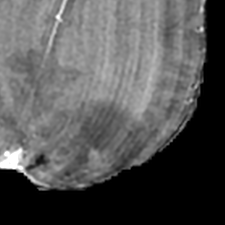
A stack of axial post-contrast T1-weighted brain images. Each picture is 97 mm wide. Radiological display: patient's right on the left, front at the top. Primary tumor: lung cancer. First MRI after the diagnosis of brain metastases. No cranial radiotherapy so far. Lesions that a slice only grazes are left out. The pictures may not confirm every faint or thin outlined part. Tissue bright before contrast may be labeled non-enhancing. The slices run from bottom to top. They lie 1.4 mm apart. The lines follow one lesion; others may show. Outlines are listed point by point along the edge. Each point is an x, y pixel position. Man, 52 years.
Slice 1: the lesion has no outline here.
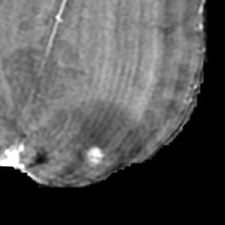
Slice 2: 9 × 8 mm, outline 89,147 100,147 105,154 98,165 90,166 85,162 85,151.
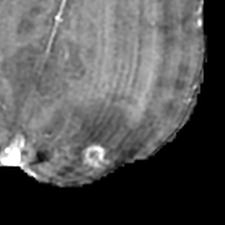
Slice 3: 11 × 11 mm, with a non-enhancing core, outline 90,144 100,144 107,150 105,153 105,162 100,168 94,168 84,163 82,151.
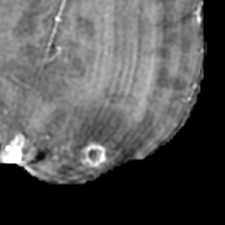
Slice 4: 13 × 12 mm, with a non-enhancing core, outline 91,142 104,145 107,150 107,160 101,168 87,168 80,161 82,149.
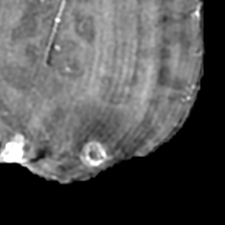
Slice 5: 12 × 12 mm, with a non-enhancing core, outline 92,140 102,144 107,152 108,158 100,168 87,168 80,160 83,146.
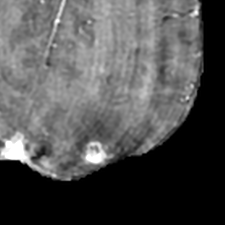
Slice 6: 12 × 10 mm, with a non-enhancing core, outline 92,140 99,141 107,153 105,162 99,166 93,166 84,160 85,145.
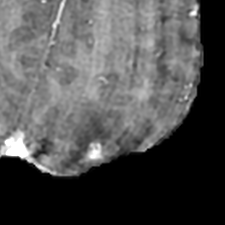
Slice 7: 8 × 8 mm, outline 89,143 103,145 101,161 86,158.
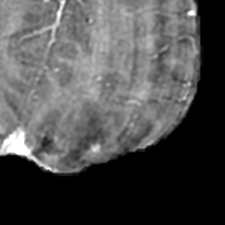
Slice 8: 6 × 4 mm, outline 93,144 99,144 100,146 96,155 89,154 88,150.
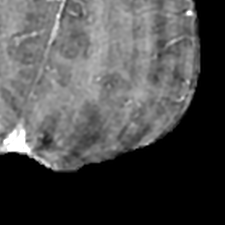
Slice 9: the lesion has no outline here.
The images show an enhancing metastasis in the left parieto-occipital region. Overall size: 13 × 12 mm axially, 10 mm craniocaudally; volume 0.69 mL. About 15% of the lesion does not enhance.